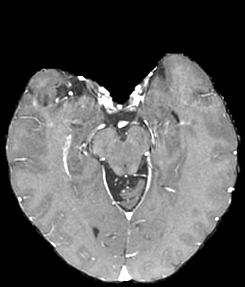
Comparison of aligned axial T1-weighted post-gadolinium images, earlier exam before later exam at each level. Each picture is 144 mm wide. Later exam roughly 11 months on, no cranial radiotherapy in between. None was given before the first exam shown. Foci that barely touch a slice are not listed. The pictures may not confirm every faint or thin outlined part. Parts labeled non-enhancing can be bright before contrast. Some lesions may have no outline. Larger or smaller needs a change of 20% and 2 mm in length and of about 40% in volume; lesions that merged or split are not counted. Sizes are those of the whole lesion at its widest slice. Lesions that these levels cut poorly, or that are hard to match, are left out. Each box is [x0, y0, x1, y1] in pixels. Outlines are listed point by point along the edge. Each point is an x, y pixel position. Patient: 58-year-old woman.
Level 1, earlier: no lesion outlined.
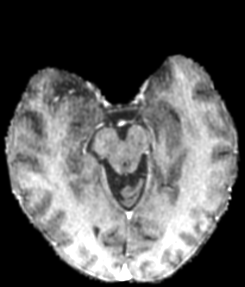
Level 1, later: the lesion in the left occipital lobe was not there before and measures 6 mm, outline 200,224 207,225 206,232 200,230.
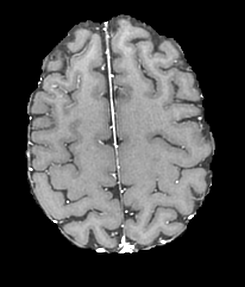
Level 2, earlier: no lesion outlined.
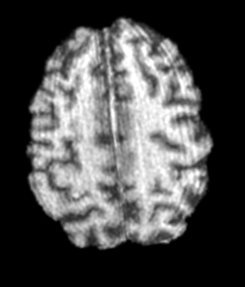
Level 2, later: the lesion in the right frontoparietal region was not there before and measures 5 mm, box [73, 193, 80, 199].
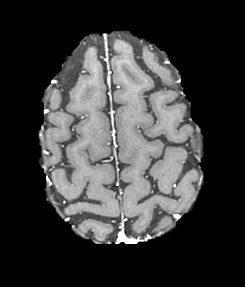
Level 3, earlier: no lesion outlined.
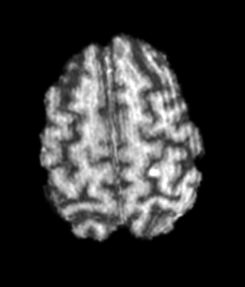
Level 3, later: the lesion in the left frontoparietal region was not there before and measures 8 mm, outline 152,168 156,170 159,169 161,174 157,176 149,176 149,171.
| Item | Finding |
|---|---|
| Changes | three new |